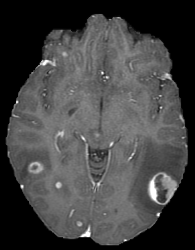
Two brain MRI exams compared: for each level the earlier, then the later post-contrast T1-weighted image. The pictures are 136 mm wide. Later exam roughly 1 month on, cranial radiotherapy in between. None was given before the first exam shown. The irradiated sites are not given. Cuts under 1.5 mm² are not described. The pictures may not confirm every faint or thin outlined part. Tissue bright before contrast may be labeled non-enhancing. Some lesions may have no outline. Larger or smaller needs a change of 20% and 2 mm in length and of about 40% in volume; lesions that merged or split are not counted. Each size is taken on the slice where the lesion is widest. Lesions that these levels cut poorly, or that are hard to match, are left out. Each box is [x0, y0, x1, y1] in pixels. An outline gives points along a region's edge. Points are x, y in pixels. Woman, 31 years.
Level 1, earlier: lesion in the left temporoparietal region, 25 mm, outline 158,172 165,172 179,183 166,205 156,204 148,195 148,184; lesion in the right occipital lobe, 6 mm, box [77, 221, 83, 227]; lesion in the left temporo-occipital region, 4 mm, faint, box [130, 203, 133, 206].
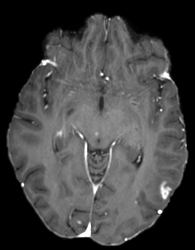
Level 1, later: the lesion in the left temporoparietal region decreased from 25 to 13 mm (volume 6.9 to 1.0 mL), outline 163,181 167,181 167,185 173,189 166,200 161,197 160,193 160,185; the lesion in the right occipital lobe measures 4 mm, previously 6 mm (volume 0.08 to 0.02 mL), box [78, 220, 82, 225]; the lesion in the left temporo-occipital region measures 3 mm against 4 mm before (volume 0.02 to 0.01 mL), box [134, 201, 138, 204].
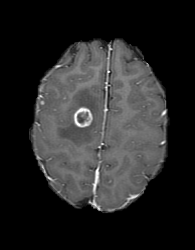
Level 2, earlier: lesion in the right frontal lobe, 15 mm, outline 80,107 87,107 93,115 93,121 88,127 81,128 75,125 73,116; lesion in the right frontal lobe, 5 mm, box [40, 101, 45, 105].
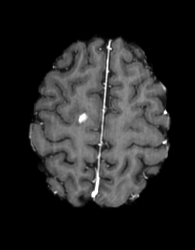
Level 2, later: the lesion in the right frontal lobe is smaller: 8 mm, previously 15 mm, outline 83,113 86,113 88,115 88,119 80,124 78,121 80,115; the lesion in the right frontal lobe has no outline now; it measured 5 mm.
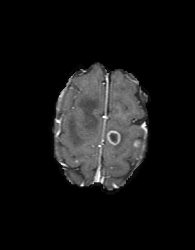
Level 3, earlier: lesion in the left frontoparietal region, 12 mm.
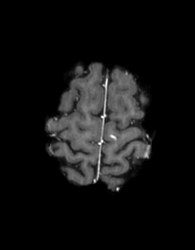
Level 3, later: the lesion in the left frontoparietal region is smaller: 6 mm, previously 12 mm (volume 0.73 to 0.08 mL).
Among the lesions described: three smaller and one no longer outlined.